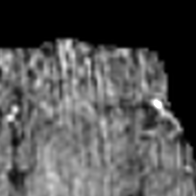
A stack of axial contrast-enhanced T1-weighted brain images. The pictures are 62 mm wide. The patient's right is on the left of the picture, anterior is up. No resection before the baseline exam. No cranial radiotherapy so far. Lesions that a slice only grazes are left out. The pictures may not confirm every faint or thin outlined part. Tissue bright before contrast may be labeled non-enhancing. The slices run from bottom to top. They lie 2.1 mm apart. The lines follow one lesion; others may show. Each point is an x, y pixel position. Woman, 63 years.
Slice 1: the lesion has no outline here.
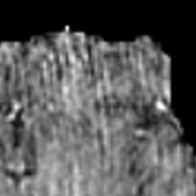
Slice 2: 2 mm, (50, 107).
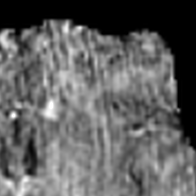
Slice 3: 7 × 6 mm, (51, 110).
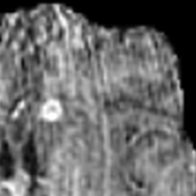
Slice 4: 8 × 8 mm, (51, 111).
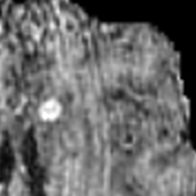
Slice 5: 8 × 7 mm, (51, 109).
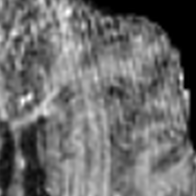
Slice 6: 5 × 4 mm, (47, 111).
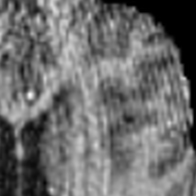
Slice 7: the lesion has no outline here.
- There is an enhancing nodule in the left cerebral hemisphere.
- Overall size: 8 × 8 mm axially, 10 mm craniocaudally; volume 0.27 mL.